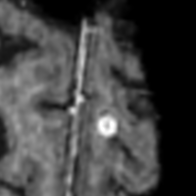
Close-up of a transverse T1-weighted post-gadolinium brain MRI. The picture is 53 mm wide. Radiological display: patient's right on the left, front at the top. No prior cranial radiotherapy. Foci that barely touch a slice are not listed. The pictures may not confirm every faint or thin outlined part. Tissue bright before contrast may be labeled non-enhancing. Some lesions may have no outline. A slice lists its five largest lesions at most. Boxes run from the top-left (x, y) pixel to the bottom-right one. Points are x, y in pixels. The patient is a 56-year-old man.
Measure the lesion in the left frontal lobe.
About 7 × 7 mm.
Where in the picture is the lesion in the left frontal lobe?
Box (94, 115) to (118, 138).